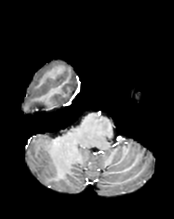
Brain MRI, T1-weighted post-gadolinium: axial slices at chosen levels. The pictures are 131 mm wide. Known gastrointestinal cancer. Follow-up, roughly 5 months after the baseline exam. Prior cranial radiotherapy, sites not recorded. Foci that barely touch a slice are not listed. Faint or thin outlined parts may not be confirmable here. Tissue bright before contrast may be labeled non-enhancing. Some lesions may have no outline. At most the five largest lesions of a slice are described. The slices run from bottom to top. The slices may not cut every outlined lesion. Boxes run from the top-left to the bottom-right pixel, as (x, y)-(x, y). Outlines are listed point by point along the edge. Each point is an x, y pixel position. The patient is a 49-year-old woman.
Slice 1: No metastasis recorded here.
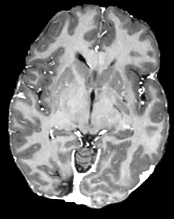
Slice 2: Enhancing tissue at the cavity margin near the tentorium on the right, 4 mm, box (62, 183)-(67, 186); surgical cavity near the tentorium on the right, 15 × 10 mm; box (61, 180)-(74, 196).
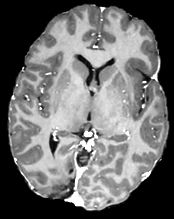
Slice 3: Enhancing tissue at the cavity margin near the tentorium on the right, 4 mm, box (65, 188)-(70, 192); surgical cavity near the tentorium on the right, 10 × 7 mm; box (66, 180)-(74, 192).
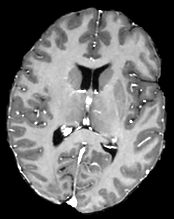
Slice 4: Surgical cavity near the tentorium on the right, 6 × 2 mm; box (72, 183)-(74, 191).
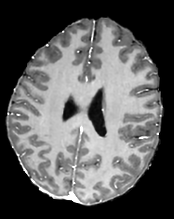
Slice 5: No metastasis is outlined at this level.
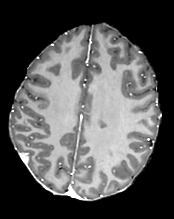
Slice 6: Enhancing metastasis in the right parieto-occipital region, 11 × 7 mm, box (20, 152)-(29, 165).
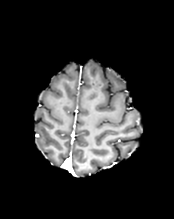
Slice 7: No metastasis recorded here.
Findings: One metastasis of 11 × 7 mm (0.22 mL) lies in the right parieto-occipital region. Surgical cavity near the tentorium on the right, 15 × 10 mm, with 0.03 mL of enhancing tissue at its margin.